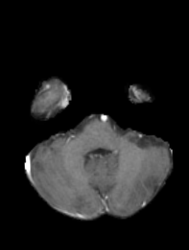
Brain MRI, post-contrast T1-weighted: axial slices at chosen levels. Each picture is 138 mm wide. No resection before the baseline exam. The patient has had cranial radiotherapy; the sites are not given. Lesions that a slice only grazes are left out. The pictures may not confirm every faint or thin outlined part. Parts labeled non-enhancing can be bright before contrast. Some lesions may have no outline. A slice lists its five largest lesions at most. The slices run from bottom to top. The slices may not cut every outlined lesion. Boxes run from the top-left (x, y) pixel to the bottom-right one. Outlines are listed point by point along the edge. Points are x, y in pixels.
Slice 1: No lesion marked on this slice.
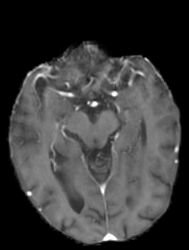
Slice 2: No lesion marked on this slice.
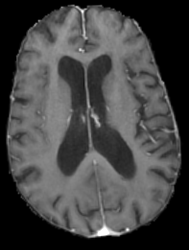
Slice 3: No metastasis recorded here.
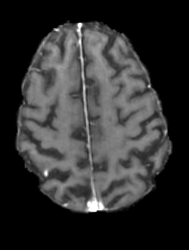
Slice 4: Enhancing metastasis in the right parietal lobe, 7 × 5 mm.
One metastasis of 7 × 5 mm (0.10 mL) lies in the right parietal lobe.